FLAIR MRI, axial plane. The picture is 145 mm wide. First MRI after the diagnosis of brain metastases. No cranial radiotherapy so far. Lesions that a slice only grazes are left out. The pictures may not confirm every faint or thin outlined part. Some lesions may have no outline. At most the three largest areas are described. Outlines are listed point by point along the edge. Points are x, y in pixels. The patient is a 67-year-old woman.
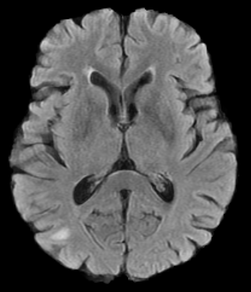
An area of bright signal 12 × 8 mm across, in keeping with edema, touches no outlined lesion on this slice. Extent of the bright signal: outline 60,228 68,228 70,230 70,237 65,241 56,242 51,238 51,235.